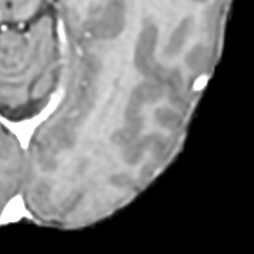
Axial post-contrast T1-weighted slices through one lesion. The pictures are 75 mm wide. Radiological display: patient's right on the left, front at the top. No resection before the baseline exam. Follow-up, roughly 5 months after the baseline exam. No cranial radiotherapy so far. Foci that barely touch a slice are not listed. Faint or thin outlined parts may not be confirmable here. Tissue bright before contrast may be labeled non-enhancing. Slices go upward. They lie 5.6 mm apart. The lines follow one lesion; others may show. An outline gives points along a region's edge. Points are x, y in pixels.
Slice 1: the lesion has no outline here.
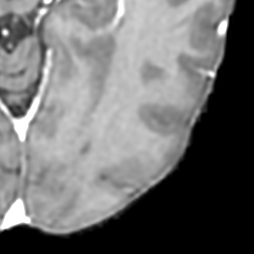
Slice 2: 4 mm, faint, (155, 182).
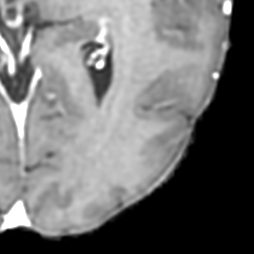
Slice 3: 4 mm, faint, (180, 155).
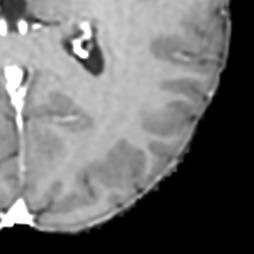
Slice 4: 38 mm from end to end in four parts, faint, largest parts at outline 140,194 141,197 138,198 135,203 130,204 130,200 136,198 and outline 157,174 162,174 160,181 157,182 149,192 146,192 146,187 152,181 154,176 and outline 173,160 176,160 178,164 163,174 166,164.
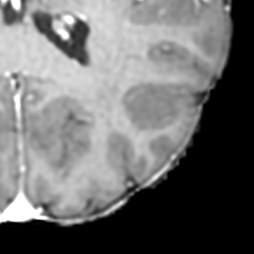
Slice 5: 45 mm from end to end in five parts, largest parts at outline 61,219 72,219 74,220 70,224 66,224 64,222 61,222 60,221 and outline 119,198 126,198 124,205 105,217 98,217 106,208 113,205 and outline 185,138 188,138 188,141 184,147 184,150 179,151 178,148 184,145.
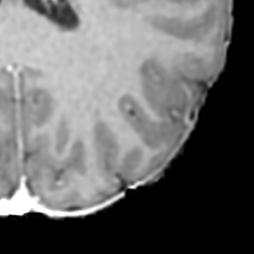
Slice 6: 53 mm from end to end in four parts, largest parts at outline 119,192 123,192 125,197 86,217 52,216 55,212 71,212 93,205 101,205 and outline 154,173 156,173 153,176 153,178 150,179 143,186 140,186 135,189 130,188 132,184 147,179 150,174 and outline 191,123 195,123 195,125 193,129 189,131 189,127 191,125.
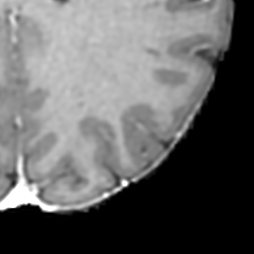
Slice 7: 62 mm from end to end in five parts, largest parts at outline 116,186 120,187 119,192 114,194 110,198 106,198 100,203 90,205 81,210 56,210 54,212 48,212 48,208 50,205 70,205 73,203 86,203 92,198 99,198 103,194 109,193 and outline 166,151 169,151 167,156 167,158 156,169 151,171 148,174 145,175 139,181 137,182 131,181 131,179 132,179 136,175 140,174 144,170 151,167 153,165 153,163 155,161 156,158 163,155 and outline 190,115 193,115 193,120 189,124 188,130 181,139 177,140 177,145 172,148 176,139 175,134 183,126.
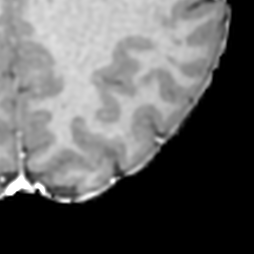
Slice 8: 58 mm from end to end in four parts, largest parts at outline 62,198 69,198 70,199 70,202 69,203 60,203 59,202 60,199 and outline 109,184 112,185 111,188 107,189 106,192 100,196 89,198 81,203 75,202 76,198 82,198 91,193 97,193 and outline 142,158 150,158 150,160 149,162 138,173 134,175 130,174 130,170 131,170 134,166 141,160.
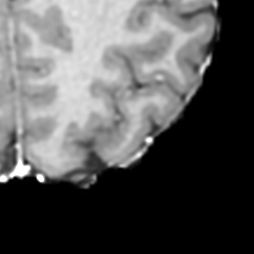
Slice 9: 31 mm from end to end in two parts, faint, parts at outline 145,146 147,146 147,149 142,154 140,158 137,159 133,163 131,163 127,167 123,167 122,166 124,162 126,162 130,158 133,157 136,154 137,151 140,150 and outline 193,90 196,91 195,94 189,98 189,92.
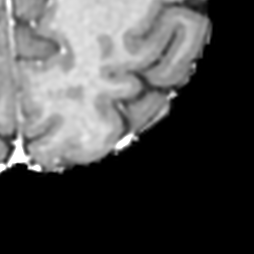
Slice 10: the lesion has no outline here.
- There is a plaque-like enhancing deposit over the left parieto-occipital region.
- It extends over 62 mm in the axial plane and 46 mm in height; volume 1.4 mL.